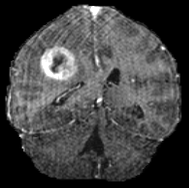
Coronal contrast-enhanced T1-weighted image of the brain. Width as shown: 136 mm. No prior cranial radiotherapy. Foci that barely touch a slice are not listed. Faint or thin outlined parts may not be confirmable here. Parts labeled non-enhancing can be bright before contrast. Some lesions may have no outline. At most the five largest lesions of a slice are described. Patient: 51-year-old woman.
A metastatic lesion in the right frontoparietal region measures 32 × 28 mm in two parts. It has a part labeled non-enhancing.